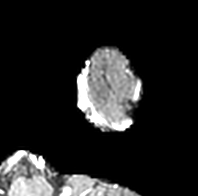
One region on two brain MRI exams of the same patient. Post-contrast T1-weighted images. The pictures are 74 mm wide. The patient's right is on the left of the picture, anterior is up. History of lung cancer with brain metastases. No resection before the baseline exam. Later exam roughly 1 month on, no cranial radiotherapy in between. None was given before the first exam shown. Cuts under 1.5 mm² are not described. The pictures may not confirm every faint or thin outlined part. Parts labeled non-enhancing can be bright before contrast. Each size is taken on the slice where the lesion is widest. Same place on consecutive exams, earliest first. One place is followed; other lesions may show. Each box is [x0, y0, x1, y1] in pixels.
First exam: 2 mm, 0.004 mL, box [106, 47, 109, 52].
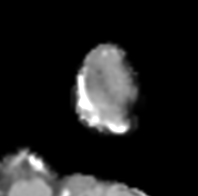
Second exam: 4 mm, 0.02 mL, box [100, 49, 108, 57].
A metastasis in the left temporal region is followed. On the second exam, it measures 4 mm against 2 mm before (volume 0.004 to 0.02 mL).